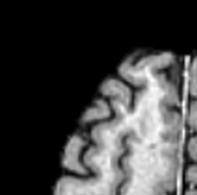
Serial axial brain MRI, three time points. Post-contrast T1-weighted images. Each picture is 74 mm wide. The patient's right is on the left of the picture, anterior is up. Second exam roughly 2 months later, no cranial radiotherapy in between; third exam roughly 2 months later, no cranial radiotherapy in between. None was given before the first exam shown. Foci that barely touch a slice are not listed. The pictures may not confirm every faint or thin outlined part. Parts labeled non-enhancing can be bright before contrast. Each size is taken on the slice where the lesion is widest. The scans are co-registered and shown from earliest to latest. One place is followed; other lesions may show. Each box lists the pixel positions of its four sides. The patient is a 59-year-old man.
First exam: no lesion outlined at this place.
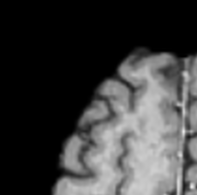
Second exam: no lesion outlined at this place.
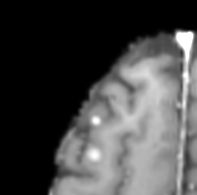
Third exam: 4 mm, 0.03 mL, box left=91, top=115, right=101, bottom=125.
The images follow a metastasis in the right frontal lobe. On the second exam, it has no outline yet. On the third exam, it was not there before and measures 4 mm.